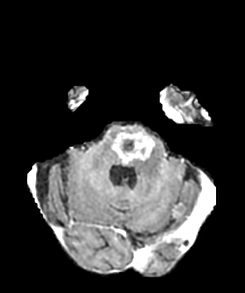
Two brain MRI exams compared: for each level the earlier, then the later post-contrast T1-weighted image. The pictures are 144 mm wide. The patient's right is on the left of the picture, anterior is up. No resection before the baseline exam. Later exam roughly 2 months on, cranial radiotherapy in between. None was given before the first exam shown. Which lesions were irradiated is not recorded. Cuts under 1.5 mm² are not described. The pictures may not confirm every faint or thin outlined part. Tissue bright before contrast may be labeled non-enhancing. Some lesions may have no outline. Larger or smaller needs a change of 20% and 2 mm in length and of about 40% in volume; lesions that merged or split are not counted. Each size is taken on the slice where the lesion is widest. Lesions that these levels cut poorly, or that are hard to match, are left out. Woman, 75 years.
Level 1, earlier: lesion in the brainstem, 27 mm; lesion in the left cerebellar hemisphere, 11 mm.
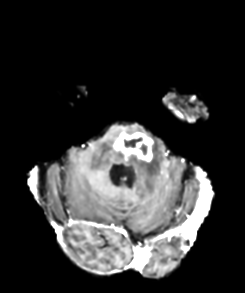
Level 1, later: the lesion in the brainstem measures 28 mm against 27 mm before (volume 6.4 to 4.6 mL); the lesion in the left cerebellar hemisphere is smaller: 7 mm, previously 11 mm (volume 0.28 to 0.06 mL).
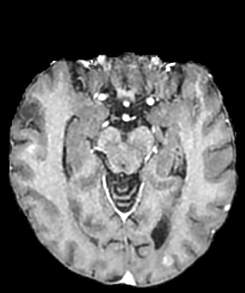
Level 2, earlier: lesion in the left occipital lobe, 9 mm.
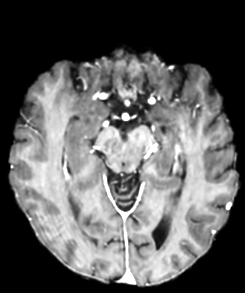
Level 2, later: the lesion in the left occipital lobe is smaller: 5 mm, previously 9 mm (volume 0.16 to 0.05 mL).
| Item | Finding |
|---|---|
| Changes | two smaller |